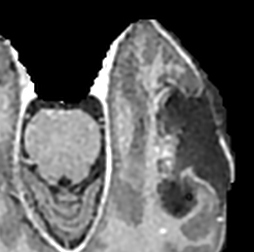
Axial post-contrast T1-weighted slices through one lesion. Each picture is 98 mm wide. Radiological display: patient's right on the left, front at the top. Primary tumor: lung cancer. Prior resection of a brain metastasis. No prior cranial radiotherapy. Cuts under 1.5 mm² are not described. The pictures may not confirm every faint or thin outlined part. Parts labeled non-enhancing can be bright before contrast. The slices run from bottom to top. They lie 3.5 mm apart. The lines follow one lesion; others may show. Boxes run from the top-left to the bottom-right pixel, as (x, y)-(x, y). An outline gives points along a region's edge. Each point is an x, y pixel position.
Slice 1: the lesion has no outline here.
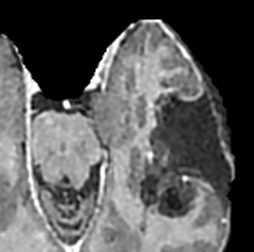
Slice 2: 9 × 4 mm, outline (199, 87) (203, 88) (203, 94) (199, 99) (183, 99) (186, 95) (196, 95) (199, 92).
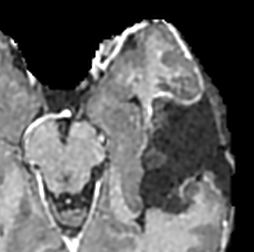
Slice 3: 39 mm from end to end in two parts, parts at outline (197, 94) (200, 94) (199, 99) (196, 101) (193, 105) (185, 105) (183, 103) (184, 99) (189, 101) (192, 99) and outline (204, 177) (209, 178) (221, 193) (217, 193) (214, 190) (212, 190) (208, 183) (203, 179).
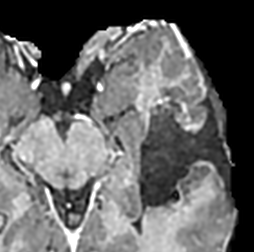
Slice 4: 38 mm from end to end in five parts, largest parts at box (185, 123)-(203, 130) and box (194, 163)-(214, 170) and box (219, 178)-(226, 190).
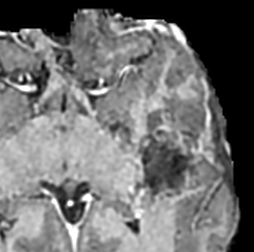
Slice 5: 22 mm from end to end in three parts, parts at box (192, 140)-(203, 154) and box (205, 152)-(213, 163) and box (206, 106)-(212, 139).
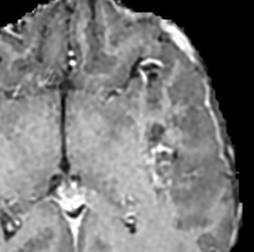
Slice 6: 16 mm from end to end in three parts, parts at box (206, 99)-(210, 108) and box (210, 109)-(217, 126) and box (217, 127)-(219, 139).
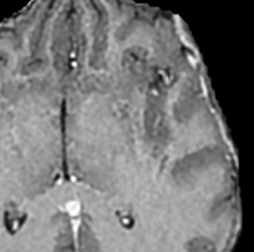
Slice 7: 3 mm, box (212, 109)-(215, 117).
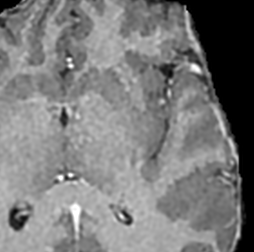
Slice 8: the lesion has no outline here.
{"lesion": "enhancement along the surgical cavity over the left temporal region", "size": "39 mm in the axial plane and 22 mm in height, 0.48 mL"}